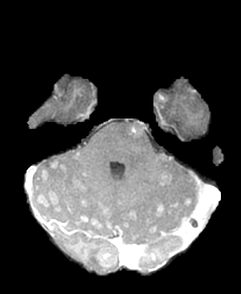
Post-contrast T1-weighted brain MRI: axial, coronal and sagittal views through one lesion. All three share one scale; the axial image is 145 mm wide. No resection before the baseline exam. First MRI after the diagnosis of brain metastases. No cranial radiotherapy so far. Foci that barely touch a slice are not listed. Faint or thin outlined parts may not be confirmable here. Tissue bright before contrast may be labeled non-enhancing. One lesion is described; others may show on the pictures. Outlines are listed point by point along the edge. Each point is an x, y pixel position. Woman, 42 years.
Axial: 6 × 4 mm, outline 187,197 193,199 189,207 183,205.
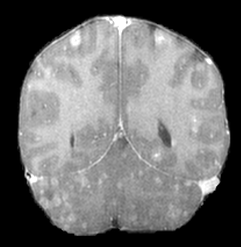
Coronal: 5 × 5 mm, faint, outline 186,179 192,181 192,185 191,186 186,186 184,185 184,182 186,181.
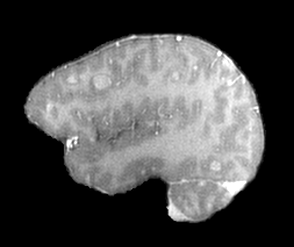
Sagittal: 6 × 4 mm, faint, outline 201,180 205,180 206,181 206,184 205,185 205,186 202,186 200,187 199,186 198,186 198,183.
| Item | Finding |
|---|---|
| Lesion | metastasis near the tentorium on the left |
| Size | 6 × 4 mm axial, 5 mm high, 0.05 mL |